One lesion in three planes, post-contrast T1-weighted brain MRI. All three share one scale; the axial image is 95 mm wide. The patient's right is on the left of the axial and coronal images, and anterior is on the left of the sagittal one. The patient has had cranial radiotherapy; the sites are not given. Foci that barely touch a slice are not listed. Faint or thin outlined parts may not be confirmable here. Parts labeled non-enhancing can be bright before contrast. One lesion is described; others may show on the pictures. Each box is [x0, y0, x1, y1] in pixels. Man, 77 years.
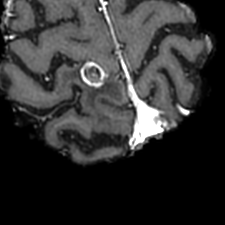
Axial: 12 × 10 mm, box [79, 61, 106, 88].
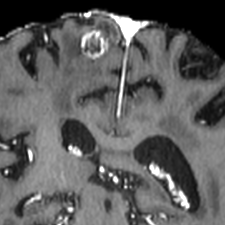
Coronal: 13 × 12 mm, box [79, 29, 106, 60].
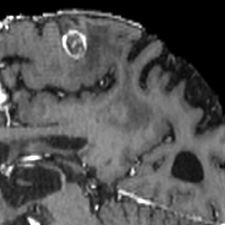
Sagittal: 14 × 12 mm, box [61, 28, 88, 60].
There is a metastasis in the right frontoparietal region. Overall size: 12 × 10 mm axially, 13 mm craniocaudally; volume 0.83 mL. The non-enhancing core makes up 21% of its volume.